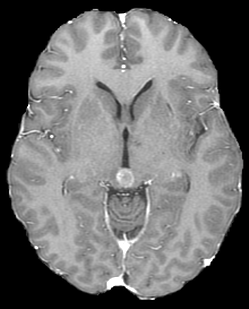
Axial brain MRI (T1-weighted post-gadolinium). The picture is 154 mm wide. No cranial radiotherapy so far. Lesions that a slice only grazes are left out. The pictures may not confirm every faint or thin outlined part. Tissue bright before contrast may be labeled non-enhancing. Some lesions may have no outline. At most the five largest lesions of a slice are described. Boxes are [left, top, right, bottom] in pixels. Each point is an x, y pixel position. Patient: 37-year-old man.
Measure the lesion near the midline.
About 13 × 12 mm.
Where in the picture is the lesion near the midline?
Box [116, 169, 135, 188].